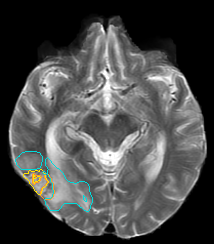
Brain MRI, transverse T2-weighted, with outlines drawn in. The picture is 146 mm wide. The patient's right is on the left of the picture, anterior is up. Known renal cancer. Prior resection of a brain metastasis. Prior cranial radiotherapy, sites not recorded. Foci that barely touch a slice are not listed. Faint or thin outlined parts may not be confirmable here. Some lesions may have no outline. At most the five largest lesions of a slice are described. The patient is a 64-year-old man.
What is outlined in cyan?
Edema, covering 7.4 cm² of this slice.
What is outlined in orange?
In the right cerebral hemisphere there is outlined tumor tissue, 21 × 12 mm in two parts.
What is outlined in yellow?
There is a surgical cavity in the right cerebral hemisphere, 18 × 13 mm on this slice.